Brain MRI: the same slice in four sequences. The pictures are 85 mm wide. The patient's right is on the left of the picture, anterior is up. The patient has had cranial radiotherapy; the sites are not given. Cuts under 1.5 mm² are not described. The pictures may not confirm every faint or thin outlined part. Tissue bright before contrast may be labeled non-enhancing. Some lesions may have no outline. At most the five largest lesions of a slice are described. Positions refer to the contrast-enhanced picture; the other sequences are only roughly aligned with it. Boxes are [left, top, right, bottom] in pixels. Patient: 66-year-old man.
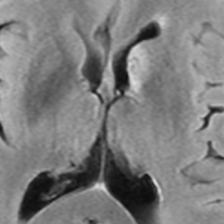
FLAIR image.
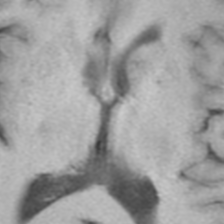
Pre-contrast T1-weighted image.
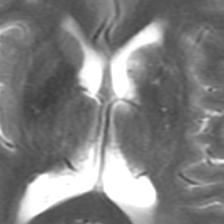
T2-weighted image.
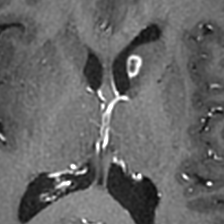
T1-weighted post-gadolinium image.
Findings: In the left deep gray matter there is an enhancing lesion, 10 × 8 mm. Its center does not enhance. Bright T2/FLAIR signal (edema or treatment change) of 17 × 7 mm is outlined beside it. Location in the picture: box [124, 53, 143, 80].
Impression: Metastasis in the left deep gray matter.